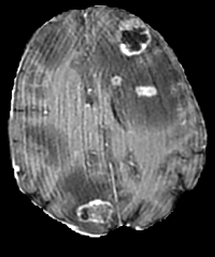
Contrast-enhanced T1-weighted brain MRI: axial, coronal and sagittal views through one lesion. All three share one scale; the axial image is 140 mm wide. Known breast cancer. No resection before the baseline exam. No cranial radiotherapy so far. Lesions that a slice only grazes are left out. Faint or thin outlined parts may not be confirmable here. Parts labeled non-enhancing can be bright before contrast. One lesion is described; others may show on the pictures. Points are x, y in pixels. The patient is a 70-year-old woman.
Axial: 5 × 4 mm, faint, (76, 153).
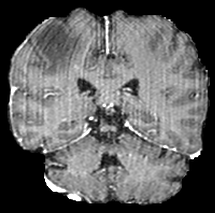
Coronal: 5 mm, (75, 66).
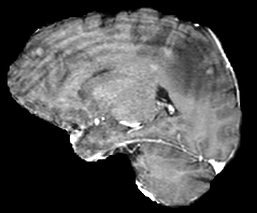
Sagittal: 6 × 4 mm, (154, 67).
There is an enhancing lesion in the right frontoparietal region. It measures 5 × 4 mm in the axial plane and 4 mm in total height, with a volume of 0.03 mL.